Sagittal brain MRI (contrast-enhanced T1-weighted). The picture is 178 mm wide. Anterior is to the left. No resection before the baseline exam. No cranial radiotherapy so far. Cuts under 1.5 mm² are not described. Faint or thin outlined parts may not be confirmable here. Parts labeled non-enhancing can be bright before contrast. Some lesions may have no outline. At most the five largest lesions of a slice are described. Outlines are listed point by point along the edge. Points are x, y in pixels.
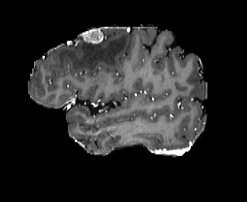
Findings: There is an enhancing mass in the right frontal lobe, measuring 18 × 13 mm. Position: outline 91,28 99,28 104,32 104,40 100,44 88,44 80,36 81,32 90,30.
Impression: Enhancing lesion in the right frontal lobe.